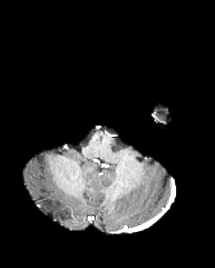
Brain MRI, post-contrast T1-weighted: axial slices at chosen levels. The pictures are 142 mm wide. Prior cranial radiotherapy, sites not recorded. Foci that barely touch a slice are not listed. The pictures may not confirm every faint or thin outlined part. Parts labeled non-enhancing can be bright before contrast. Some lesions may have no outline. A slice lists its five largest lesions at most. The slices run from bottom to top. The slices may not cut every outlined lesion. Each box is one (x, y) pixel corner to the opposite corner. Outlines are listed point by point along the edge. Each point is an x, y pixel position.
Slice 1: No metastasis recorded here.
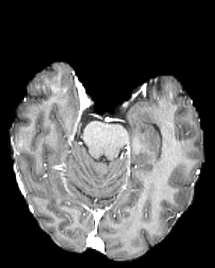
Slice 2: No metastasis is outlined at this level.
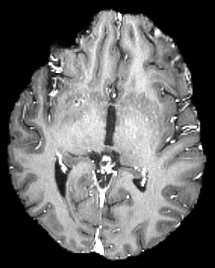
Slice 3: Enhancement along the surgical cavity in the left frontal lobe, 8 × 4 mm; surgical cavity in the left frontal lobe, 10 × 5 mm.
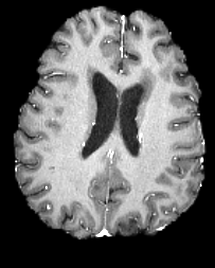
Slice 4: No metastasis is outlined at this level.
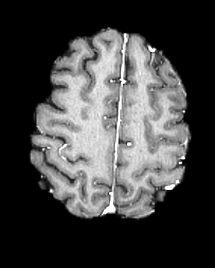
Slice 5: No lesion marked on this slice.
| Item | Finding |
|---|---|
| Cavity | in the left frontal lobe, 11 × 6 mm, with 0.11 mL of enhancing tissue at its margin |